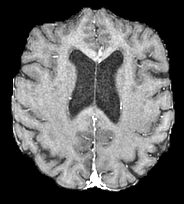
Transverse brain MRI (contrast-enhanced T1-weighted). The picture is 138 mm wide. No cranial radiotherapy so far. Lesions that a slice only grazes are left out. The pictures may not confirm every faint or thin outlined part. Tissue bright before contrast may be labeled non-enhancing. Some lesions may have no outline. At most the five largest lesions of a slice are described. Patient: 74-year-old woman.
{"lesion 1": "enhancing metastasis in the left parietal lobe, 3 mm"}